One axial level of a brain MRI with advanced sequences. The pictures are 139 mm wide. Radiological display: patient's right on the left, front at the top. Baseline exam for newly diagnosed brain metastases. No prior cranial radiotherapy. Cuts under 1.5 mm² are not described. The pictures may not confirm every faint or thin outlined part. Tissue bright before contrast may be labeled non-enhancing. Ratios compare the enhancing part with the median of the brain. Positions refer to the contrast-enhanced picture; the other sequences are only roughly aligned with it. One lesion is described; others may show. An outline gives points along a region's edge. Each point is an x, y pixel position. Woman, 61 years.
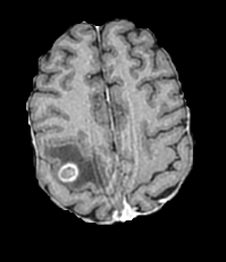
T1-weighted post-gadolinium image.
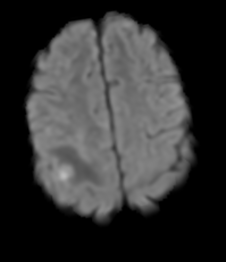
Diffusion-weighted image.
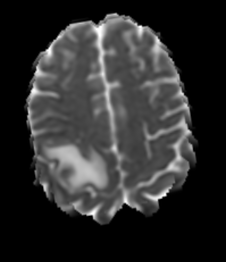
ADC map.
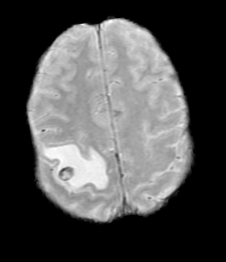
Susceptibility-weighted image.
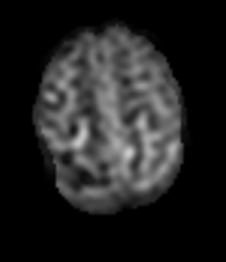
Arterial spin labeling perfusion image.
In the right frontoparietal region there is an enhancing metastasis, 16 × 13 mm. It is ring-enhancing. In the picture: outline 67,161 76,162 80,174 72,184 61,184 57,179 57,171. The ADC of the enhancing part is about 1.7 times that of brain. There is no marked susceptibility signal loss in it. The ASL signal of the enhancing part is about 0.5 times that of brain.